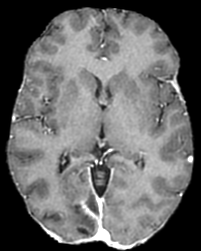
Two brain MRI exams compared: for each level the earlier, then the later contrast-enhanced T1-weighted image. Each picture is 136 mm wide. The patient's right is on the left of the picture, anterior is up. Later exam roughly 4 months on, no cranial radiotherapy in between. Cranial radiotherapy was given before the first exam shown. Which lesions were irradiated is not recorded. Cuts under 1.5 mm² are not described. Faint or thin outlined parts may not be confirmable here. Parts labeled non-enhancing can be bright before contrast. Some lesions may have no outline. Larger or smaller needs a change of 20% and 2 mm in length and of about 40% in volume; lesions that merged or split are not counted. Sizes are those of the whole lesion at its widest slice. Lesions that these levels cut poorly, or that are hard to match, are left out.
Level 1, earlier: enhancing tissue at the cavity margin in the right parieto-occipital region, 16 mm.
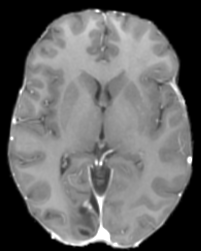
Level 1, later: the enhancing tissue at the cavity margin in the right parieto-occipital region is smaller: 9 mm, previously 16 mm.
Outlined metastases on the whole exam apart from tissue at the site of surgery: none earlier, none now. Their total volume went from 0 to 0 mL. Among the lesions described: one smaller.